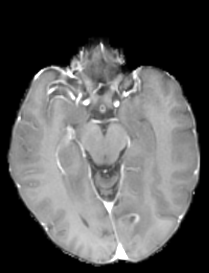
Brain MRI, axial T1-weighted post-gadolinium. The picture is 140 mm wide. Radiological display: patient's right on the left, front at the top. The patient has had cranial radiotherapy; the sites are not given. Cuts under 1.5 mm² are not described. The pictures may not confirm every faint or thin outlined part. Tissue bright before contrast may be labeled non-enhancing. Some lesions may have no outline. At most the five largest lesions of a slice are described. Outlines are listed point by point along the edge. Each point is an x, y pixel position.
{"lesion 1": "lesion near the tentorium on the left, 15 × 11 mm; outline 131,212 138,213 140,216 138,224 134,228 123,223 119,224 118,222 119,216 125,215"}